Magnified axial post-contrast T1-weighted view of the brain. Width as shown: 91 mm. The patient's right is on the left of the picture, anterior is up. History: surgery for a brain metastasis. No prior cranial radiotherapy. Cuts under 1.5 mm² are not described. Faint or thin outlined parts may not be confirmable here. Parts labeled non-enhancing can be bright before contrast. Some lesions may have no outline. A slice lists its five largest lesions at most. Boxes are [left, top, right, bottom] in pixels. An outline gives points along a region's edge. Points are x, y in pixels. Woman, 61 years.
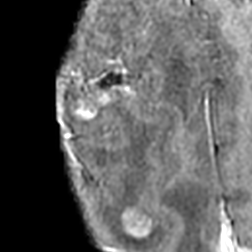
- There is a surgical cavity in the right frontal lobe, 27 × 19 mm on this slice. Position: outline 113,60 120,60 124,64 123,69 118,68 115,71 120,75 130,74 134,80 133,88 137,92 133,93 127,88 120,95 103,99 92,111 81,107 74,115 67,115 66,92 74,93 79,88 75,75 83,76.
- Enhancement along the surgical cavity, 13 × 6 mm in two parts, lies in the right frontal lobe. In the picture: parts at outline 80,107 91,111 97,110 95,118 90,121 80,120 76,115 and outline 101,99 110,99 110,101 106,105 102,105 101,104.
- Enhancement along the surgical cavity, 9 × 6 mm in two parts, lies in the right frontal lobe. Location in the picture: parts at outline 107,58 113,60 110,64 107,63 and outline 126,66 128,68 127,74 118,75 114,72 116,68 121,69.
- A metastasis, 13 × 10 mm, lies in the right frontoparietal region. Position: outline 127,208 139,209 158,224 144,240 122,231 122,213.
- Enhancing tissue at the cavity margin, 4 mm, lies in the right frontal lobe. Position: box [125, 88, 134, 95].